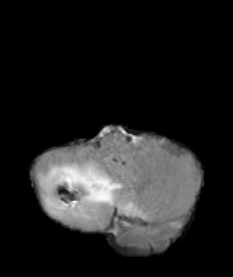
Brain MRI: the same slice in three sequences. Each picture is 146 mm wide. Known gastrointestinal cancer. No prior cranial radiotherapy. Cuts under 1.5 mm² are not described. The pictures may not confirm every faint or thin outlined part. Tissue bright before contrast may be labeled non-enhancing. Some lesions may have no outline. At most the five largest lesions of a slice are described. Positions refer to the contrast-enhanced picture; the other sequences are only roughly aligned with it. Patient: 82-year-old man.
FLAIR image.
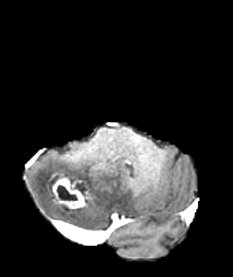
Post-contrast T1-weighted image.
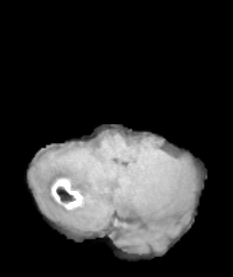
Unenhanced T1-weighted image.
- A resection cavity of 27 × 21 mm lies in the right cerebellar hemisphere. T2/FLAIR-bright signal of 68 × 41 mm, edema or treatment change, borders it.
- Enhancement along the surgical cavity in the right cerebellar hemisphere measures 30 × 11 mm in three parts. The bright signal around the cavity reaches it.